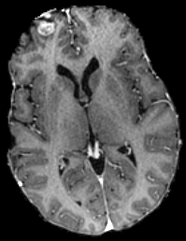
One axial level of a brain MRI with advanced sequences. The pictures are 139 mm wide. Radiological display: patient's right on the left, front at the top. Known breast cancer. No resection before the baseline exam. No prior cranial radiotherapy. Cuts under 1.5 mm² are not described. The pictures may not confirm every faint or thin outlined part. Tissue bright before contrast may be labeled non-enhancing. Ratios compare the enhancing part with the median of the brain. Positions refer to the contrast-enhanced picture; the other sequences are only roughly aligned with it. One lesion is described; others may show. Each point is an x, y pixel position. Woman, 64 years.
T1-weighted post-gadolinium image.
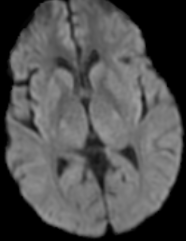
Diffusion-weighted image.
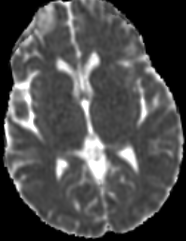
ADC map.
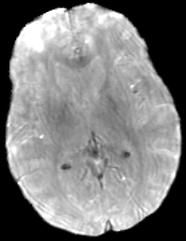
Susceptibility-weighted image.
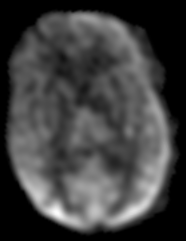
Arterial spin labeling perfusion image.
There is an enhancing mass in the right frontal lobe, measuring 23 × 16 mm in two parts. Position: parts at (47, 15) and (45, 28). The ADC of the enhancing part is about 1.6 times that of brain. The ASL signal of the enhancing part is about 1.0 times that of brain.